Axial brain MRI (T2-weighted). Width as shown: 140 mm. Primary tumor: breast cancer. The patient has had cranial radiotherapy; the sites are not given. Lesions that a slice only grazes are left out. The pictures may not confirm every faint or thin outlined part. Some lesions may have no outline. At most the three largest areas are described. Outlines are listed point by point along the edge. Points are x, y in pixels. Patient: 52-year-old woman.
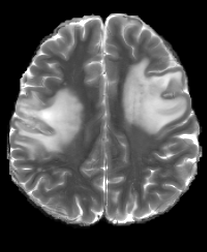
{"edema 1": "54 × 46 mm in the right frontoparietal region; outline 63,88 73,92 82,103 81,131 57,156 46,155 32,160 26,149 14,143 17,135 14,122 21,120 19,104 32,91 45,101", "edema 2": "55 × 44 mm; outline 143,57 149,60 149,74 183,72 183,88 166,92 163,97 184,98 187,111 170,123 161,136 151,136 138,126 130,125 123,107 126,74 132,64"}